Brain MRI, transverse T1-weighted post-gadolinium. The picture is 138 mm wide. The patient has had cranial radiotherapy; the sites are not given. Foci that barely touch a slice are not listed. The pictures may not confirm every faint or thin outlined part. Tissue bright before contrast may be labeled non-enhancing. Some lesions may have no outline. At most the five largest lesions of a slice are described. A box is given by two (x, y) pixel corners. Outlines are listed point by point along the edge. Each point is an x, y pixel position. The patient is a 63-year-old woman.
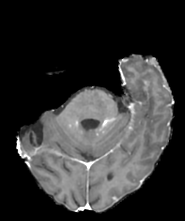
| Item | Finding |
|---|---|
| Outlined lesions | 3 |
| Lesion 1 | metastasis in the right cerebellar hemisphere, 8 × 5 mm in two parts; parts at box (69, 124)-(71, 127) and box (74, 120)-(79, 126) |
| Lesion 2 | metastatic lesion in the left cerebellar hemisphere, 2 mm; box (96, 133)-(98, 135) |
| Lesion 3 | metastatic lesion in the left posterior fossa, 15 × 7 mm in two parts; parts at outline (112, 117) (114, 117) (115, 120) (102, 128) (102, 123) (103, 121) (106, 118) (110, 119) and outline (103, 129) (106, 132) (102, 133) |